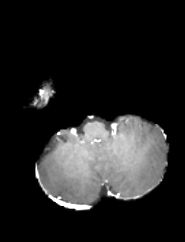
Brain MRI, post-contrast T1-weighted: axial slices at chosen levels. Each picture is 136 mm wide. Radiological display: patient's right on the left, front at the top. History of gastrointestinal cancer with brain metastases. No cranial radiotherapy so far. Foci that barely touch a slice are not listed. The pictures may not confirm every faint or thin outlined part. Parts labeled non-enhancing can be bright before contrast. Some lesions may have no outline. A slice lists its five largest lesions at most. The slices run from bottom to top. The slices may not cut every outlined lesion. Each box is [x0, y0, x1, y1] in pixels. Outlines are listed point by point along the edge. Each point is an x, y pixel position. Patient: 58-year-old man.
Slice 1: No metastasis is outlined at this level.
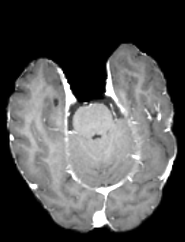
Slice 2: No metastasis is outlined at this level.
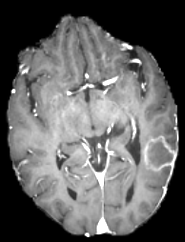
Slice 3: Enhancing tissue at the cavity margin in the left temporal lobe, 28 mm long and up to 5 mm thick, (149, 165); surgical cavity in the left temporal lobe, 23 × 20 mm; (159, 153).
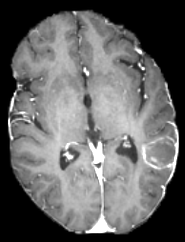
Slice 4: Enhancing tissue at the cavity margin in the left temporal lobe, 29 mm long and up to 4 mm thick, (152, 142); surgical cavity in the left temporal lobe, 27 × 22 mm; (162, 153).
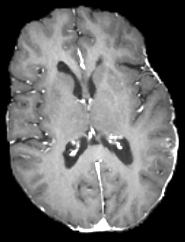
Slice 5: Enhancing tissue at the cavity margin in the left temporal lobe, 22 × 14 mm in two parts, parts at (151, 157) and (164, 146).
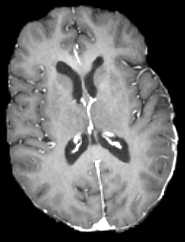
Slice 6: Enhancing tissue at the cavity margin in the left temporal lobe, 2 mm, (172, 146).
Surgical cavity in the left temporal lobe, 27 × 22 mm, with 3.9 mL of enhancing tissue at its margin.